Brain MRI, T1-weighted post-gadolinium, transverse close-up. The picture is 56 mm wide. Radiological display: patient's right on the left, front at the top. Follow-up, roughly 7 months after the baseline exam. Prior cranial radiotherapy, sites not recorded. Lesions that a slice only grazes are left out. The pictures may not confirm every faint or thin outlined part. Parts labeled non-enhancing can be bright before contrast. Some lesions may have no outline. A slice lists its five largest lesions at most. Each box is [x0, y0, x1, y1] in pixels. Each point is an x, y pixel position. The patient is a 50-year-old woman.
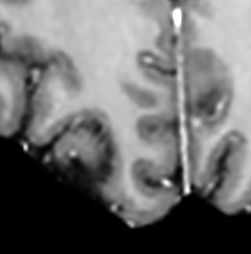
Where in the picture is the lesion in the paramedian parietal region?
Box [193, 118, 203, 128].
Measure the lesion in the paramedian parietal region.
About 2 mm.